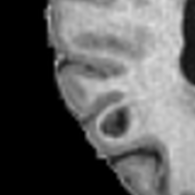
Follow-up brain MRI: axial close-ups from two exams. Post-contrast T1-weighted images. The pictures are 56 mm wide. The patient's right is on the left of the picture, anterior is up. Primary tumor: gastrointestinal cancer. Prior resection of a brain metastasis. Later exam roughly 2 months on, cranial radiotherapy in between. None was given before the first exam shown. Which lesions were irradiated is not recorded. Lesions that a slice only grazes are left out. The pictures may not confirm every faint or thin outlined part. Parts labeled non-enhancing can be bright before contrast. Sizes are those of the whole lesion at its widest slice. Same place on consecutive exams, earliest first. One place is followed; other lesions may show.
First exam: 15 × 13 mm, 0.94 mL.
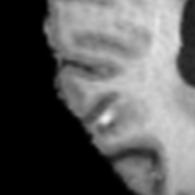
Second exam: 5 mm, 0.03 mL.
{"lesion": "lesion in the right parietal lobe", "second exam": "is replaced by an outlined resection cavity, with 5 mm of enhancing tissue at its margin"}